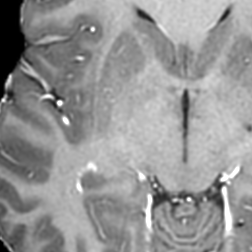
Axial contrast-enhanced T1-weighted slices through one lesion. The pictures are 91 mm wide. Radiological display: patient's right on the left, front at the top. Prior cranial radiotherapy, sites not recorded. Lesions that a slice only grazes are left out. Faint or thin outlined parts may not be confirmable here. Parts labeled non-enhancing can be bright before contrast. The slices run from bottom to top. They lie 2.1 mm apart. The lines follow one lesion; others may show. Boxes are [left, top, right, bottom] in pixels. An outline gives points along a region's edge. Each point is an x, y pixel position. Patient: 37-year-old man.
Slice 1: the lesion has no outline here.
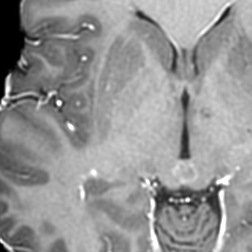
Slice 2: 11 × 9 mm, faint, outline 175,160 195,164 199,168 199,179 193,184 179,184 170,174, except outline 189,168 193,169 195,175 193,179 184,179 182,173.
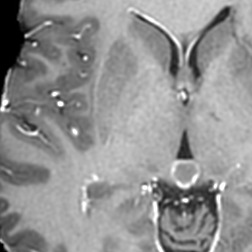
Slice 3: 12 × 11 mm, outline 175,160 194,160 200,163 201,175 193,187 180,189 170,177 170,165, except outline 179,164 194,164 197,170 187,183 182,183 175,177.
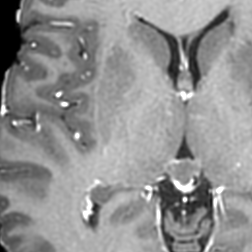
Slice 4: 14 × 12 mm in four parts, largest parts at outline 174,158 177,160 182,160 183,162 181,164 170,164 167,166 170,169 170,174 168,175 164,169 164,165 167,160 170,160 and outline 190,178 193,178 193,185 185,189 182,189 181,186 178,185 178,182 180,182 182,185 184,185 189,182 and outline 197,158 201,161 200,168 187,163 188,159 193,160.
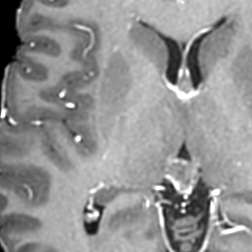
Slice 5: 13 × 12 mm in two parts, parts at outline 175,158 188,160 189,168 179,164 170,164 170,161 and outline 196,162 200,164 200,167 193,178 193,183 189,191 185,193 180,191 179,187 171,176 174,176 177,179 180,179 183,183 188,185 191,179 190,178 187,180 185,177 189,174 190,169.
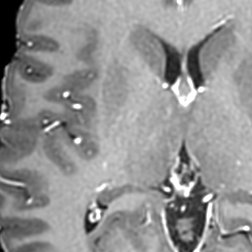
Slice 6: 11 × 5 mm in three parts, parts at box [176, 176, 182, 182] and box [177, 183, 187, 195] and box [185, 165, 189, 173].
{"lesion": "enhancing metastasis near the midline", "size": "14 × 12 mm axial, 10 mm high, 0.43 mL"}